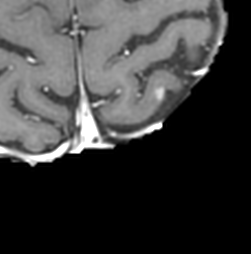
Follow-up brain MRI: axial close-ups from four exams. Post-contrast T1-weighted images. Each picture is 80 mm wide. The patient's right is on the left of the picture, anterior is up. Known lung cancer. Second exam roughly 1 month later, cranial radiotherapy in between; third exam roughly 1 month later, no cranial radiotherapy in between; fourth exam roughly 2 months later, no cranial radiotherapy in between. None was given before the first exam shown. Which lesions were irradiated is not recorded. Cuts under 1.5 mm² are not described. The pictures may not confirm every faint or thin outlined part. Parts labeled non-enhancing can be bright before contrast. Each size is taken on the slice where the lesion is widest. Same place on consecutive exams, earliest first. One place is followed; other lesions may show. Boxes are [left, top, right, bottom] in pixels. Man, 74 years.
First exam: 5 × 4 mm, 0.05 mL, box [153, 87, 165, 102].
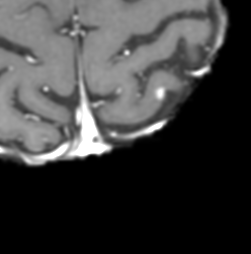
Second exam: 5 mm, 0.05 mL, box [155, 87, 167, 101].
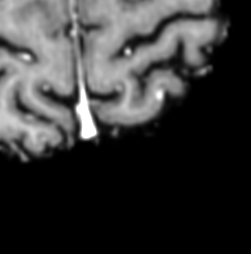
Third exam: 4 mm, 0.03 mL, box [156, 90, 162, 101].
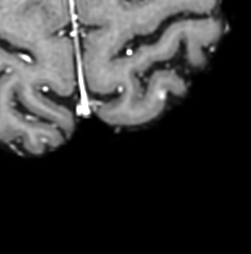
Fourth exam: 4 mm, 0.02 mL, box [158, 92, 165, 101].
Target: a metastasis in the left parietal lobe. On the second exam, it measures about the same, 5 mm. On the third exam, it measures 4 mm against 5 mm before (volume 0.05 to 0.03 mL). On the fourth exam, it measures 4 mm against 4 mm before (volume 0.03 to 0.02 mL).